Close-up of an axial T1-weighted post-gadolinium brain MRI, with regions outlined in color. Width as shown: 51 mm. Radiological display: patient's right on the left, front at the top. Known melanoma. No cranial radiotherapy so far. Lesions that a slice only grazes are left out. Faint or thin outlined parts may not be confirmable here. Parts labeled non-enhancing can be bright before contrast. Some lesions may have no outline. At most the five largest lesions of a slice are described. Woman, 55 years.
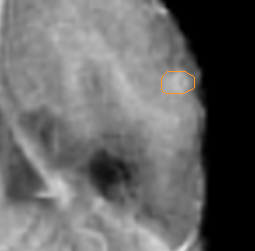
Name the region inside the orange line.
In the left temporal lobe there is a poorly enhancing lesion, 7 × 5 mm.